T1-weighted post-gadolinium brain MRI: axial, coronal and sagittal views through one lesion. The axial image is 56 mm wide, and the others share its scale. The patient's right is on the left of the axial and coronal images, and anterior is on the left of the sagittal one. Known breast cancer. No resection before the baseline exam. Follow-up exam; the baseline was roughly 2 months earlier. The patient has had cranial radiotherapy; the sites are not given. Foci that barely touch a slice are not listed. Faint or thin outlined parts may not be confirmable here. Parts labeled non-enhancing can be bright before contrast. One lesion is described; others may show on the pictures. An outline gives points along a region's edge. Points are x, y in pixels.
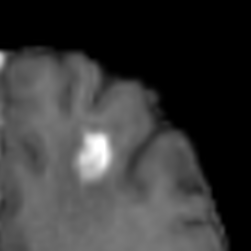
Axial: 14 × 10 mm, outline 83,130 103,130 111,134 115,148 111,174 93,181 88,187 80,185 77,171 71,167 71,157 77,152.
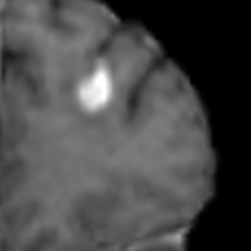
Coronal: 14 × 10 mm, outline 95,58 105,59 112,70 115,101 98,118 85,118 71,98 71,91 77,87 79,77 89,75.
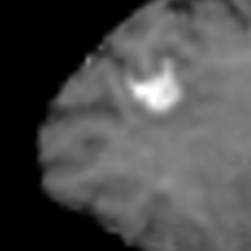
Sagittal: 15 × 14 mm, outline 161,58 174,63 175,75 187,98 167,118 154,118 137,107 124,79 154,76.
Findings: There is an enhancing lesion in the left frontal lobe. Overall size: 14 × 10 mm axially, 13 mm craniocaudally; volume 0.65 mL.